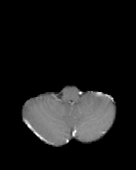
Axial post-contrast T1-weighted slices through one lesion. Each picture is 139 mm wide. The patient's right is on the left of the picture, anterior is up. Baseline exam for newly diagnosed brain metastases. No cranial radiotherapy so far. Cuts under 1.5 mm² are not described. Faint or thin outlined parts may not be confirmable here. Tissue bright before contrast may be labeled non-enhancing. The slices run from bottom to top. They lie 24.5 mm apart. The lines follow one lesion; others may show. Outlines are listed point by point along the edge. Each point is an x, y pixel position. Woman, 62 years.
Slice 1: 42 mm long and up to 4 mm thick, (26, 122).
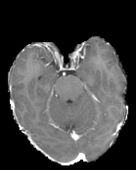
Slice 2: 130 mm from end to end in seven parts, largest parts at outline 8,79 10,79 10,83 12,84 13,87 11,90 9,90 and outline 10,99 12,99 15,103 15,111 16,112 16,116 17,118 19,119 19,124 17,124 14,120 14,116 12,115 12,109 10,108 and outline 19,125 28,130 28,133 32,136 33,141 35,142 43,151 47,154 49,154 52,158 55,158 56,160 59,160 61,162 70,162 71,165 60,165 59,163 56,163 55,161 49,160 47,156 45,156 44,154 42,154 38,151 35,147 33,147 32,144 30,143 30,141 28,140 28,136 25,135 23,132 19,129.
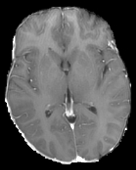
Slice 3: 156 mm from end to end in seven parts, largest parts at outline 10,72 10,74 12,75 12,78 10,79 10,81 8,85 8,88 7,88 8,89 8,92 7,93 7,101 10,105 10,113 8,113 7,104 5,102 5,92 6,91 6,86 7,85 7,79 8,78 8,77 7,76 9,73 and outline 16,34 16,37 15,38 15,51 14,52 14,59 12,60 12,38 14,37 14,35 and (22, 134).
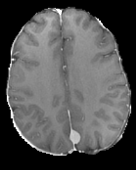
Slice 4: 142 mm long and up to 6 mm thick, (12, 60).
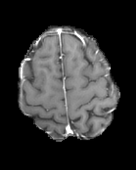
Slice 5: 95 mm from end to end in two parts, parts at outline 28,58 32,59 32,62 27,62 23,69 24,75 28,78 28,80 25,80 23,83 23,107 26,109 27,112 29,112 32,114 32,117 28,117 27,115 24,115 21,110 21,107 19,106 19,95 21,94 21,64 23,63 24,59 27,59 and outline 51,28 55,28 55,32 54,33 47,33 46,34 47,34 47,37 44,38 43,39 43,41 40,42 38,45 35,45 34,46 33,48 33,45 36,42 36,41 39,40 40,40 39,38 42,35 43,35 45,32 48,32 49,30 51,29.
{"lesion": "plaque-like enhancing deposit over the right cerebral hemisphere", "size": "156 mm in the axial plane and 122 mm in height, 35 mL"}